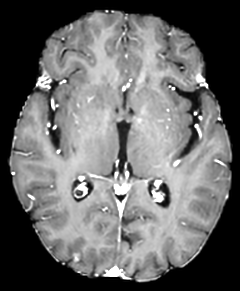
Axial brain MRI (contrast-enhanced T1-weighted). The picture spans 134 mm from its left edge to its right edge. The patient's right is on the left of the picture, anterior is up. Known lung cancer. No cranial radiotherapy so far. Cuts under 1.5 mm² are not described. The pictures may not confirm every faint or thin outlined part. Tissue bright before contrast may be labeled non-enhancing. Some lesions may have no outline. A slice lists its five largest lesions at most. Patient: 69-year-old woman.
A metastasis in the right parieto-occipital region measures 7 × 6 mm.